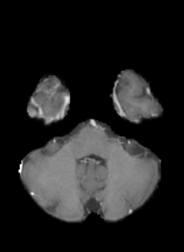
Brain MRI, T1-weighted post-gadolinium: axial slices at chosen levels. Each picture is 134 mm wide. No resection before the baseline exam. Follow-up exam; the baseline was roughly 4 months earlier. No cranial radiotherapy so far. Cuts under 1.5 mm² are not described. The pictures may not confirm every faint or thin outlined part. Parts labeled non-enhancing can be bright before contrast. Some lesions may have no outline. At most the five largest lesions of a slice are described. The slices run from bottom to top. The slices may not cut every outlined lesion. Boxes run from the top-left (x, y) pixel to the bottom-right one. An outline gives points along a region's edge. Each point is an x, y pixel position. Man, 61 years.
Slice 1: No metastasis is outlined at this level.
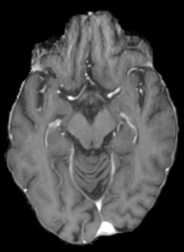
Slice 2: No metastasis is outlined at this level.
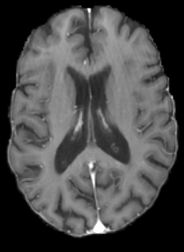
Slice 3: No lesion marked on this slice.
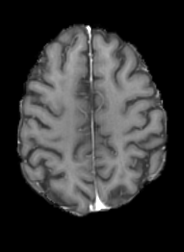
Slice 4: No lesion marked on this slice.
The exam has no outlined metastasis.